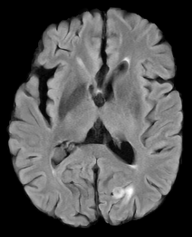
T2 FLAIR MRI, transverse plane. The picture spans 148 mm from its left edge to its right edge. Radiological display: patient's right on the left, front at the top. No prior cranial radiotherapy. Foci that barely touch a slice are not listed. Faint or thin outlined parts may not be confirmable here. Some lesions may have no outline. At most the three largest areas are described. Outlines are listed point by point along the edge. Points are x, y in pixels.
Bright signal of 17 × 13 mm, in keeping with edema, lies around a 7 × 7 mm lesion in the left parieto-occipital region. Extent of the bright signal: outline 128,185 132,185 134,187 134,194 131,198 131,200 127,204 123,204 120,200 115,199 114,194 116,195 120,195 122,193 122,187.